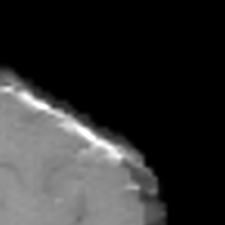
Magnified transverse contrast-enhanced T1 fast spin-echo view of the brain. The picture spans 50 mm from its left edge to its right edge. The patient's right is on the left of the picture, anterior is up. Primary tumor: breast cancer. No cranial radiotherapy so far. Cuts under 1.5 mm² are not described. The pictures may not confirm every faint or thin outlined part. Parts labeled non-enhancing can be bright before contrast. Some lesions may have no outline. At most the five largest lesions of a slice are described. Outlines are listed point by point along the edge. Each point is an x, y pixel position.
- There is enhancing tissue at the cavity margin in the left frontal lobe, measuring 15 mm long and up to 6 mm thick. In the picture: outline (75, 124) (87, 128) (91, 135) (108, 145) (127, 145) (136, 154) (118, 168) (98, 168) (93, 162) (78, 161).